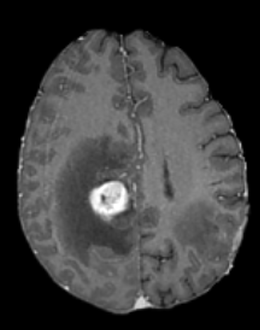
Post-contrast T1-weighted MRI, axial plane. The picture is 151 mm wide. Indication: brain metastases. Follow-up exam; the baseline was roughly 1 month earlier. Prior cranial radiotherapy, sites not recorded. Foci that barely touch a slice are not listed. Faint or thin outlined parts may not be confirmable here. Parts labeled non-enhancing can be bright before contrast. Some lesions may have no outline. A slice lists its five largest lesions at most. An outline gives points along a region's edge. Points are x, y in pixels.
In the right cerebral hemisphere there is an enhancing lesion, 27 × 25 mm. It is partly non-enhancing. Location in the picture: outline 114,178 123,181 132,198 128,210 107,225 89,208 87,193. Over the left parietal region there is enhancement along the surgical cavity, 8 × 6 mm. It is faint on this slice. Position: outline 216,232 227,234 224,244 212,237.